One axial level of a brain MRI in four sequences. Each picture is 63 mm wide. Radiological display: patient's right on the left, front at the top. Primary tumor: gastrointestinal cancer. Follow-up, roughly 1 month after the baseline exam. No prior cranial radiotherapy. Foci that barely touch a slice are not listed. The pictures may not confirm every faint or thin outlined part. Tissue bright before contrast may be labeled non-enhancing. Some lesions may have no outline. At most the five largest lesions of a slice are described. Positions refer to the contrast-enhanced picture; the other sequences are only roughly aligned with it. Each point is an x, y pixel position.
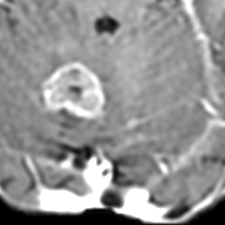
Contrast-enhanced T1-weighted image.
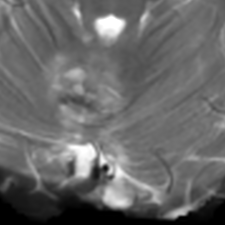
T2-weighted image.
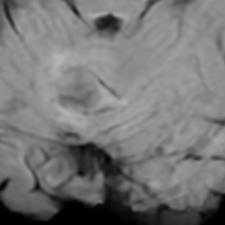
FLAIR image.
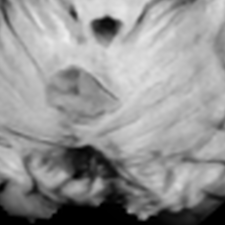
Pre-contrast T1-weighted image.
{"lesion 1": "enhancing metastasis in the right cerebellar hemisphere, 20 × 17 mm, small non-enhancing parts, edema 28 × 22 mm; (74, 89)", "lesion 2": "metastasis in the left medial cerebellum, 3 mm, shared edema; (132, 122)"}